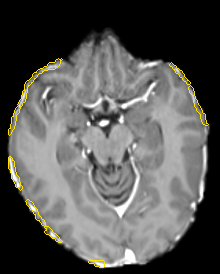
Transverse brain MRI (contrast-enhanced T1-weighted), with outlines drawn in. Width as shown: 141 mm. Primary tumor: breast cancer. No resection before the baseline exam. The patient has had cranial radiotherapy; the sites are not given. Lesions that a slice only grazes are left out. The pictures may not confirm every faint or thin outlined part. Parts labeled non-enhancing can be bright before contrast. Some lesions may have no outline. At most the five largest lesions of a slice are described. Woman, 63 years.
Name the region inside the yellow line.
A sheet-like enhancing lesion on the right measures 93 mm from end to end in four parts. A sheet-like enhancing lesion over the right frontotemporal region measures 58 mm long and up to 4 mm thick. A thin, surface-based enhancing metastasis over the left cerebral hemisphere measures 46 mm from end to end in three parts. It is faint on this slice.